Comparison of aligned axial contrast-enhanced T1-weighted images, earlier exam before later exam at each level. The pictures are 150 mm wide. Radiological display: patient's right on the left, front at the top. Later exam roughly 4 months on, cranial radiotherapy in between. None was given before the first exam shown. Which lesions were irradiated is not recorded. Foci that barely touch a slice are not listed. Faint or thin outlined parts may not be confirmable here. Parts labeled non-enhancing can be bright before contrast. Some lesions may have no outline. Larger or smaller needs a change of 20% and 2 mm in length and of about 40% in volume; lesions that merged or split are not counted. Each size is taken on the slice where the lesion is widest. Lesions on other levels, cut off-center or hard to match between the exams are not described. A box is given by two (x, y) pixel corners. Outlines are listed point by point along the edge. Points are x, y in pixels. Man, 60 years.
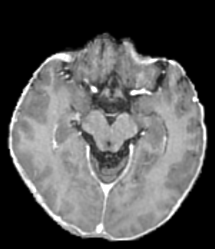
Level 1, earlier: lesion on both sides of the midline, 147 mm.
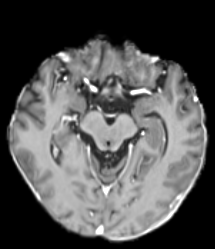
Level 1, later: the lesion on both sides of the midline has a volume of 40 mL, previously 84 mL.
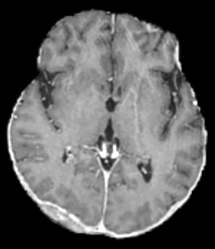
Level 2, earlier: lesion on both sides of the midline, 147 mm, parts at outline (23, 92) (25, 97) (17, 110) (12, 130) (12, 148) (17, 167) (27, 186) (41, 202) (65, 206) (88, 225) (93, 235) (73, 232) (63, 227) (58, 220) (52, 222) (52, 218) (46, 215) (37, 203) (27, 195) (27, 191) (17, 178) (9, 153) (7, 126) (12, 116) (13, 107) and (175, 207); lesion at the surface of the left frontal lobe, 5 mm, faint, box (180, 69)-(185, 75).
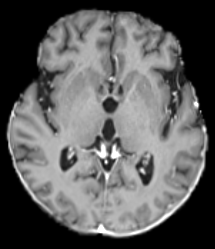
Level 2, later: the lesion on both sides of the midline has a volume of 40 mL, previously 84 mL, largest parts at outline (205, 133) (208, 139) (207, 150) (205, 151) (204, 170) (190, 197) (176, 212) (153, 229) (144, 233) (134, 234) (133, 236) (111, 236) (111, 233) (114, 232) (134, 232) (135, 230) (139, 230) (141, 227) (159, 219) (184, 198) (191, 180) (197, 174) (201, 162) (203, 162) and (20, 174) and box (68, 224)-(94, 233); the lesion at the surface of the left frontal lobe is no longer outlined (previously 5 mm).
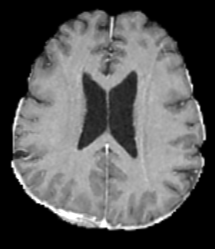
Level 3, earlier: lesion over the left frontal region, 17 mm.
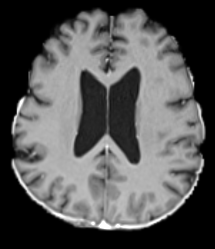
Level 3, later: the lesion over the left frontal region is no longer outlined (previously 17 mm).
- Outlined metastases on the whole exam: five earlier, seven now.
- Their volume is 40 mL, previously 85 mL.
- Among the lesions described: two no longer outlined.